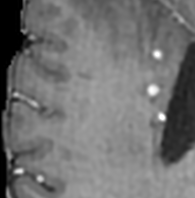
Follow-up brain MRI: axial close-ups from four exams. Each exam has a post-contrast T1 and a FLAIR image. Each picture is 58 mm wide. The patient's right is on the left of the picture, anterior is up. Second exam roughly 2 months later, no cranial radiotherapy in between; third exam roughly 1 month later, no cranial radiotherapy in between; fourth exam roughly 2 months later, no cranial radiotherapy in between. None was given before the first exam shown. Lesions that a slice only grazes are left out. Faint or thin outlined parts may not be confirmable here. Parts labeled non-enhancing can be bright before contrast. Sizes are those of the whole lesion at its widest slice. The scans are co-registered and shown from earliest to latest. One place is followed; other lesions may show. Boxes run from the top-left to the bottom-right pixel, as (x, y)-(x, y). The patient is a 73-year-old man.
First exam: 4 mm, 0.02 mL, box (147, 86)-(159, 96).
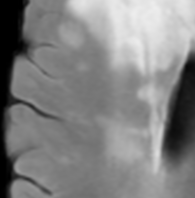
First exam, FLAIR: edema 60 × 42 mm at this level.
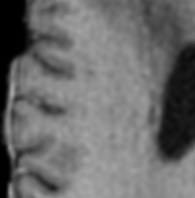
Second exam: no lesion outlined at this place.
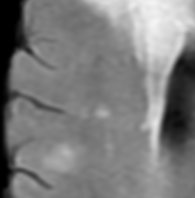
Second exam, FLAIR image.
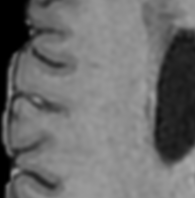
Third exam: no lesion outlined at this place.
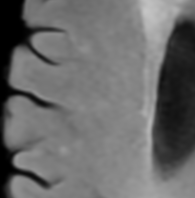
Third exam, FLAIR image.
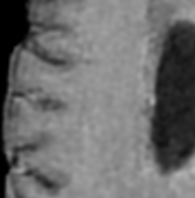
Fourth exam: no lesion outlined at this place.
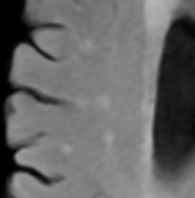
Fourth exam, FLAIR image.
A lesion in the right cerebral hemisphere is followed. On the second exam, it has no outline now; it measured 4 mm. On the third exam, it still has no outline. On the fourth exam, it still has no outline.